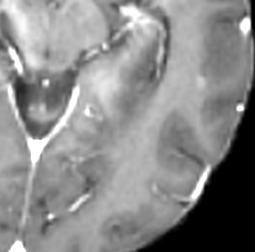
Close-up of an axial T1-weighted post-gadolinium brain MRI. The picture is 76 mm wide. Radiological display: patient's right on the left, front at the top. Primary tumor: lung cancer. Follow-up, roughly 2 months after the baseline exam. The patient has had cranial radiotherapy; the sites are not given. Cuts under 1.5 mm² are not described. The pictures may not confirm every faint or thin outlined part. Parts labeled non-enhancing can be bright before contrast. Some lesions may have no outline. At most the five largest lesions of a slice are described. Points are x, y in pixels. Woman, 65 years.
- There is a faint lesion in the left temporal lobe, measuring 4 mm. In the picture: (201, 82).